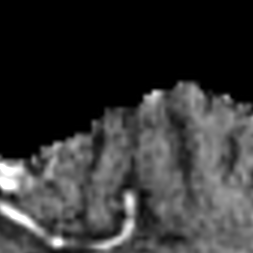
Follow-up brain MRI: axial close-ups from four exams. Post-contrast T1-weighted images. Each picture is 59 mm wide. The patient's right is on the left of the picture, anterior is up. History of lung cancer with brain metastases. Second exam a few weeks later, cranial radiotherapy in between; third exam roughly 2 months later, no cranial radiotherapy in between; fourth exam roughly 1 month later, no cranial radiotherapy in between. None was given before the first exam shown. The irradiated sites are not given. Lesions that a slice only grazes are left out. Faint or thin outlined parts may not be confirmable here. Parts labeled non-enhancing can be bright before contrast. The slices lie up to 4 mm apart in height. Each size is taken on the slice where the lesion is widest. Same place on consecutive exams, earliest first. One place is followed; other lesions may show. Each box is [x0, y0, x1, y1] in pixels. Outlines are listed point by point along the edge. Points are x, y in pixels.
First exam: 5 mm, 0.02 mL in two parts, box [145, 89, 162, 104].
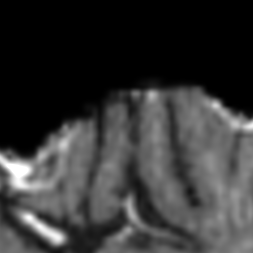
Second exam: 5 mm, 0.02 mL, box [143, 89, 159, 104].
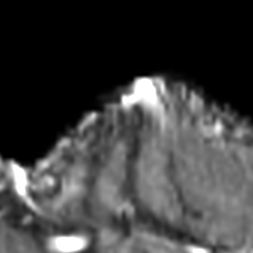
Third exam: 11 × 9 mm, 0.18 mL, outline 136,77 159,78 153,85 162,103 160,107 147,107 141,99 123,104 122,97 134,92.
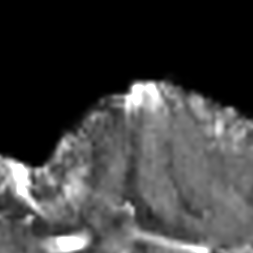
Fourth exam: 10 × 6 mm, 0.14 mL, outline 148,85 161,90 167,114 161,108 153,112 149,107 135,104 135,98 144,95.
The images follow a lesion in the paramedian frontal region. On the second exam, it has a volume of 0.02 mL, previously 0.02 mL. On the third exam, it increased from 5 to 11 mm (volume 0.02 to 0.18 mL). On the fourth exam, it measures 10 mm, previously 11 mm (volume 0.18 to 0.14 mL).